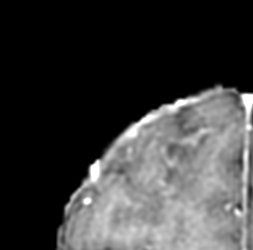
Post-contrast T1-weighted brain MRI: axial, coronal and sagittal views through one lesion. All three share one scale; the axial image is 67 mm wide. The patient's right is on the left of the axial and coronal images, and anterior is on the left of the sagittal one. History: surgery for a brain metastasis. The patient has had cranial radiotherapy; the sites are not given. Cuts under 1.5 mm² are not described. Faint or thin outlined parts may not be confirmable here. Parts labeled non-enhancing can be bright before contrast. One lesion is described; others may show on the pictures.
Axial: 8 × 4 mm, faint.
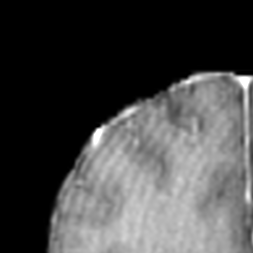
Coronal: 8 × 5 mm in two parts, faint.
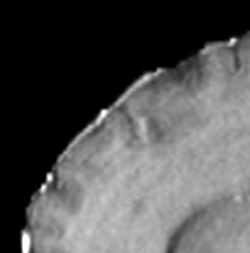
Sagittal: 8 × 3 mm, faint.
There is enhancing tissue at the cavity margin in the right frontal lobe. It extends over 11 mm in the axial plane and 8 mm in height; volume 0.07 mL.